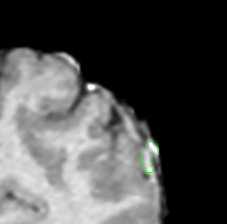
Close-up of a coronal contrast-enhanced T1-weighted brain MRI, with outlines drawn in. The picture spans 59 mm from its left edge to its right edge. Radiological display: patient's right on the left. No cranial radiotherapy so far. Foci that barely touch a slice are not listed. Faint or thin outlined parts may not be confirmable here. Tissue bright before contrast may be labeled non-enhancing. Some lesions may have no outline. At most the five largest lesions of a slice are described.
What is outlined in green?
A plaque-like enhancing deposit over the left parieto-occipital region measures 8 × 4 mm.